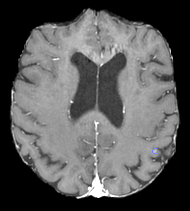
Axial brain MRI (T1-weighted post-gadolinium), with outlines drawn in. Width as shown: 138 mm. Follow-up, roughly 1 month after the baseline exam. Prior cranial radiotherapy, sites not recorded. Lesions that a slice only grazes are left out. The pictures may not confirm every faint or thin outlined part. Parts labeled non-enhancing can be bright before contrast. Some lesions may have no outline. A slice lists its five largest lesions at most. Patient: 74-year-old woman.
Blue: tumor.
{"lesion 1": "faint lesion in the left parietal lobe, 4 mm"}